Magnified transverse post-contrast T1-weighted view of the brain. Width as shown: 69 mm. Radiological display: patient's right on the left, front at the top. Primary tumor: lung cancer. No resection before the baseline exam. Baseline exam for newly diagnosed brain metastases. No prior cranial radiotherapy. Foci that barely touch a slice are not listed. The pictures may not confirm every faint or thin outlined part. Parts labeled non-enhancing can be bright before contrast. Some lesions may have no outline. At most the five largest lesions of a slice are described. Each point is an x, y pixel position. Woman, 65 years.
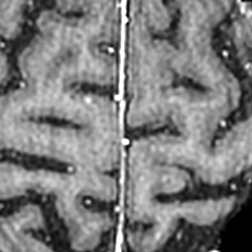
In the right frontal lobe there is an enhancing lesion, 2 mm. In the picture: (87, 99).